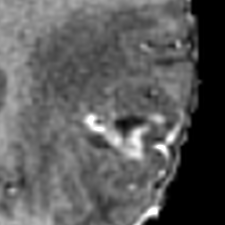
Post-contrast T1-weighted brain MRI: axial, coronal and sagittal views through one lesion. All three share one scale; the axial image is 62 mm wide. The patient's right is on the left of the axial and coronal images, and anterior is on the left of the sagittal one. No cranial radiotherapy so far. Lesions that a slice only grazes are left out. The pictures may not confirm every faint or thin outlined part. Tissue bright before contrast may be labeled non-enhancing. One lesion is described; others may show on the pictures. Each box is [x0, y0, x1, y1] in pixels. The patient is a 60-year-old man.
Axial: 7 × 5 mm, box [156, 133, 174, 156].
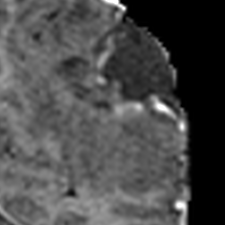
Coronal: 7 × 4 mm, box [151, 97, 173, 113].
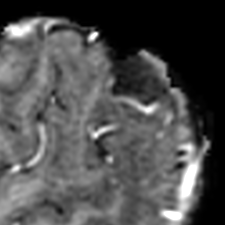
Sagittal: 6 × 3 mm, box [134, 103, 156, 113].
{"lesion": "enhancement along the surgical cavity in the left temporoparietal region", "size": "7 mm in the axial plane and 4 mm in height, 0.05 mL"}